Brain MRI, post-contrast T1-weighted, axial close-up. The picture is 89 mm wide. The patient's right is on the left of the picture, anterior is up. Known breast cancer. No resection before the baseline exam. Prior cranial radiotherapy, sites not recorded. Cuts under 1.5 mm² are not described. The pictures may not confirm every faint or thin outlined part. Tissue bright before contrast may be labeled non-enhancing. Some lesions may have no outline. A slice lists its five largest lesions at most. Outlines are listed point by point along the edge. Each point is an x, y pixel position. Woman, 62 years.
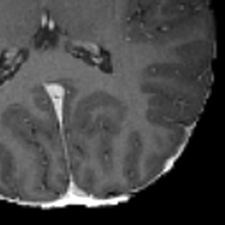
On the right there is a sheet-like enhancing lesion, 11 mm long and up to 2 mm thick in the part shown. In the picture: outline 0,194 6,194 10,198 14,198 20,201 25,201 26,204 18,205 15,201 0,200. A plaque-like enhancing deposit over the left parieto-occipital region measures 46 mm long and up to 3 mm thick. Position: outline 186,127 194,127 191,130 189,144 184,148 182,156 173,164 171,169 165,175 161,175 158,180 150,184 141,192 133,194 129,200 121,201 117,205 108,205 107,201 109,198 117,198 121,194 129,192 131,189 141,187 145,182 152,180 155,175 159,175 164,169 166,159 169,159 178,150 178,146 182,142.